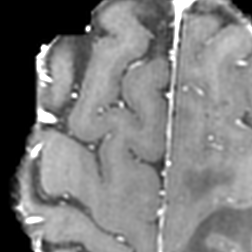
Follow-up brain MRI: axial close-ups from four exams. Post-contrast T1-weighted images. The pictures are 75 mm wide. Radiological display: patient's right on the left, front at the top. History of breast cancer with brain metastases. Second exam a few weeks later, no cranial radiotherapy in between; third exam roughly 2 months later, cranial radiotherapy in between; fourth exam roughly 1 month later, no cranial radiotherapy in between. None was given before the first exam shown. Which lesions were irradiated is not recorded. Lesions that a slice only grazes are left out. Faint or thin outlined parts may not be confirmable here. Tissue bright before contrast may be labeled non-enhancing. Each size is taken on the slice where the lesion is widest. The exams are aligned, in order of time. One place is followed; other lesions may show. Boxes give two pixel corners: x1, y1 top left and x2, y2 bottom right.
First exam: no lesion outlined at this place.
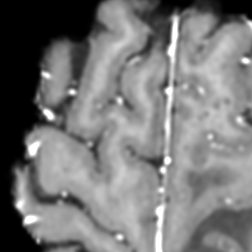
Second exam: no lesion outlined at this place.
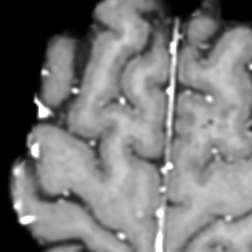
Third exam: no lesion outlined at this place.
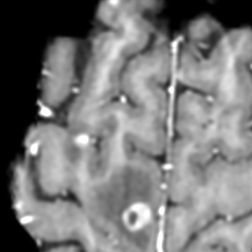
Fourth exam: 6 × 5 mm, 0.07 mL, box x1=72 y1=133 x2=91 y2=150.
Target: a metastasis in the right frontal lobe. On the second exam, it has no outline yet. On the third exam, it has no outline yet. On the fourth exam, it is new, measuring 6 mm.